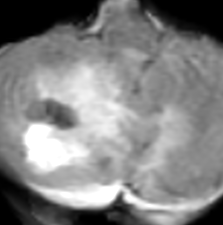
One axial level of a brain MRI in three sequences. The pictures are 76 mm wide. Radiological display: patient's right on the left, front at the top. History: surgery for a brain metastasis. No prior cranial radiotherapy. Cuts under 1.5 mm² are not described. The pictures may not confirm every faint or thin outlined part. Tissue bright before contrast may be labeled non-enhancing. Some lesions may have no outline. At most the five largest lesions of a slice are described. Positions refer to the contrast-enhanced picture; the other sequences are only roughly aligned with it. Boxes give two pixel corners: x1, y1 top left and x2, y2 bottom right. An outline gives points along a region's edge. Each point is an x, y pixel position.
FLAIR image.
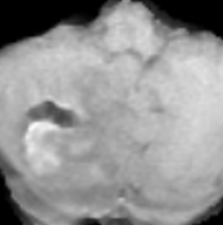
Pre-contrast T1-weighted image.
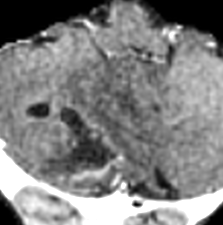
Contrast-enhanced T1-weighted image.
A resection cavity of 40 × 26 mm lies in the right cerebellar hemisphere. T2/FLAIR-bright signal of 58 × 37 mm, edema or treatment change, borders it. Position: outline 36,102 53,103 53,115 38,130 65,128 60,110 69,107 111,151 103,169 73,174 100,179 113,173 103,199 68,189 74,167 61,149 78,140 68,130 54,144 60,169 28,168 26,131 33,120 25,110. There is enhancing tissue at the cavity margin in the right cerebellar hemisphere, measuring 5 × 3 mm. Its enhancement is faint at this level. The bright signal around the cavity reaches it. In the picture: outline 23,110 26,111 26,114 30,118 33,118 34,119 34,122 27,122 26,120 22,117 22,111. Enhancement along the surgical cavity, 38 × 20 mm in five parts, lies in the right cerebellar hemisphere. The bright signal around the cavity reaches it. In the picture: largest parts at outline 42,89 46,89 47,91 44,92 42,95 43,96 46,98 46,101 45,102 35,102 34,101 34,97 36,95 39,95 40,94 40,91 and outline 119,153 122,153 123,160 118,166 118,169 111,170 105,174 102,179 73,179 74,173 102,169 and outline 105,136 108,137 108,141 110,143 110,147 102,143 102,139. Enhancement along the surgical cavity, 2 mm, lies in the right cerebellar hemisphere. It barely stands out from the surrounding brain here. Bright T2/FLAIR signal (edema or treatment change) of 6 × 3 mm surrounds it. In the picture: box x1=43 y1=118 x2=48 y2=122. Enhancement along the surgical cavity in the right cerebellar hemisphere measures 16 × 6 mm in two parts. Its enhancement is faint at this level. It lies within the bright signal around the cavity. Location in the picture: parts at outline 56,96 57,101 55,103 55,106 61,111 60,114 53,114 52,110 53,108 53,98 and outline 58,118 61,119 63,123 67,125 67,127 69,129 73,131 73,134 70,135 61,143 57,143 57,139 62,136 63,131 65,130 61,128 58,124 56,124 56,120. Enhancement along the surgical cavity, 6 × 2 mm, lies in the cerebellum near the midline. The bright signal around the cavity reaches it. Location in the picture: outline 115,173 118,174 116,185 114,189 110,189 110,180 114,177.